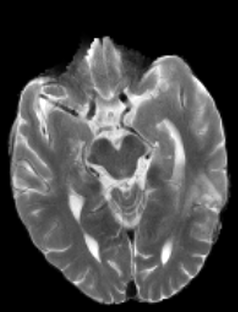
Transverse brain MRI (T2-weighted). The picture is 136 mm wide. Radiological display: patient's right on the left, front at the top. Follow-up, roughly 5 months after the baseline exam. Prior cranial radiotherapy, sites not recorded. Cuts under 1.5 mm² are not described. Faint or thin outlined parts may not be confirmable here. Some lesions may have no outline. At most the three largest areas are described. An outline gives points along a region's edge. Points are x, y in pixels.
Findings: Bright signal of 31 × 28 mm borders the surgical cavity in the left temporal lobe. Extent of the bright signal: outline 190,168 206,169 213,175 217,175 226,186 227,191 225,194 224,203 220,204 220,195 210,187 205,187 198,196 203,203 195,203 190,209 189,213 186,216 182,216 181,209 184,205 185,194 190,183.
Impression: Perilesional edema.